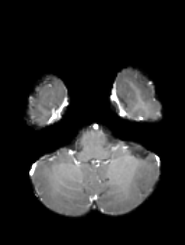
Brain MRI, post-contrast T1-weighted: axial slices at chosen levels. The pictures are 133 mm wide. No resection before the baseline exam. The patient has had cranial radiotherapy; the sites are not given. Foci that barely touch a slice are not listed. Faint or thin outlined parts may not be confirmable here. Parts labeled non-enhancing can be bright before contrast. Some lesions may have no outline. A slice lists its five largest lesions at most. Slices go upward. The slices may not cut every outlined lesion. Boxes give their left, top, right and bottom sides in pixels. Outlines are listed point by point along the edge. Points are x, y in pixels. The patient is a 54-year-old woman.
Slice 1: No lesion marked on this slice.
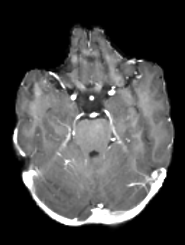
Slice 2: No metastasis recorded here.
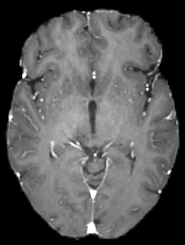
Slice 3: No metastasis is outlined at this level.
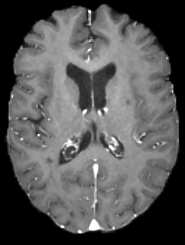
Slice 4: No metastasis recorded here.
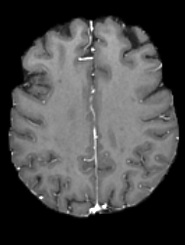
Slice 5: No metastasis recorded here.
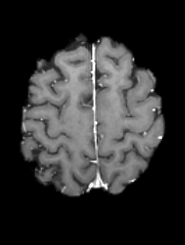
Slice 6: No lesion marked on this slice.
Findings: The exam has no outlined metastasis.